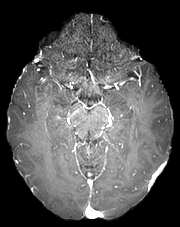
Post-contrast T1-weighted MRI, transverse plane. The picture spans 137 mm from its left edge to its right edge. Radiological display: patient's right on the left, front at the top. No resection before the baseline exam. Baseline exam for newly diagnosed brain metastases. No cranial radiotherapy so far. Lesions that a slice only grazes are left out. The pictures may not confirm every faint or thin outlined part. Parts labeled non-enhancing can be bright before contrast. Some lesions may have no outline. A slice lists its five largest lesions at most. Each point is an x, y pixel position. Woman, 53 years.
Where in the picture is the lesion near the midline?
(89, 174).
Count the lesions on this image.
One: 4 mm near the midline.